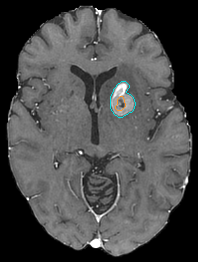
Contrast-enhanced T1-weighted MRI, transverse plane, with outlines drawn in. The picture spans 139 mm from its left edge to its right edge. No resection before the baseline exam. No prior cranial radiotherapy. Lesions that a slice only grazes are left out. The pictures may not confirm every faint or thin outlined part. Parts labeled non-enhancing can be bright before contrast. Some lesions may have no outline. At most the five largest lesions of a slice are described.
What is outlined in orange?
The non-enhancing core, 10 × 7 mm.
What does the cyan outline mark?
A metastasis, 25 × 18 mm, lies in the left deep gray matter. Its center does not enhance.